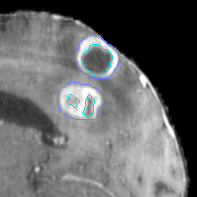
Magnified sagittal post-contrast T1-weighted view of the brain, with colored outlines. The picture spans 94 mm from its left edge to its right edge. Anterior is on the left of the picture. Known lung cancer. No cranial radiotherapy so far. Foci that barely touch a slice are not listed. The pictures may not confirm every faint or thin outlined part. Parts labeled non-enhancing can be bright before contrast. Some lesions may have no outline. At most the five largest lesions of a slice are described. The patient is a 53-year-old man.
Blue: tumor; cyan: non-enhancing core.
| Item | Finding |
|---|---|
| Lesion 1 | enhancing lesion in the left frontoparietal region, 22 × 19 mm, partly non-enhancing |
| Lesion 2 | centrally non-enhancing metastasis in the left frontoparietal region, 22 × 20 mm, rim-enhancing |